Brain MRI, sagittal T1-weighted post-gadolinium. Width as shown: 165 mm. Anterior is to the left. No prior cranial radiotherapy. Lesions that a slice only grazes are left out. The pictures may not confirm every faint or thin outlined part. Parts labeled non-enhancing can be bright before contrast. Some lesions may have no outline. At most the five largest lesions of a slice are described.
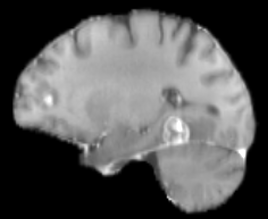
- Two metastases lie at this level.
- An enhancing lesion, 11 × 7 mm, lies in the left frontal lobe.
- An enhancing metastasis near the tentorium on the left measures 21 × 18 mm. It enhances as a rim around a non-enhancing center.